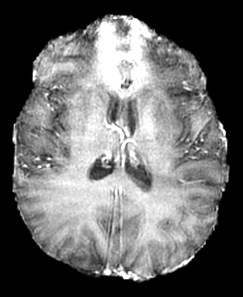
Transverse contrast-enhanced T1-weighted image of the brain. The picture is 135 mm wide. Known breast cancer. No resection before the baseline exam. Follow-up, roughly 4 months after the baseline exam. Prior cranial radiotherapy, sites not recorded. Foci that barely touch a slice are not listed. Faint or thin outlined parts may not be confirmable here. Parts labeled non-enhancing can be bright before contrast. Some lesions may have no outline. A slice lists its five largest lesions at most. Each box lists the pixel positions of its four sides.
A sheet-like enhancing lesion over the right temporoparietal region measures 23 mm from end to end in two parts. Position: parts at box left=12, top=124, right=18, bottom=143 and box left=15, top=146, right=18, bottom=166.